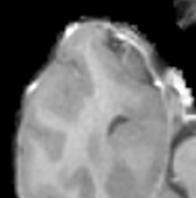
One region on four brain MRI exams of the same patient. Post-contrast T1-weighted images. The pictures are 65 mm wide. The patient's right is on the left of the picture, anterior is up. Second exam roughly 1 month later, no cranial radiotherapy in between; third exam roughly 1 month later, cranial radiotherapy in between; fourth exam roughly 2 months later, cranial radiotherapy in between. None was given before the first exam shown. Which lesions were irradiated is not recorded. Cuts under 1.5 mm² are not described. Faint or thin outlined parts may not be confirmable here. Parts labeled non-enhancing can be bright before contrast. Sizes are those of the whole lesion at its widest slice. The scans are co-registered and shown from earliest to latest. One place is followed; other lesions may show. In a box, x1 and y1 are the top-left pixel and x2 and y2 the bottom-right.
First exam: no lesion outlined at this place.
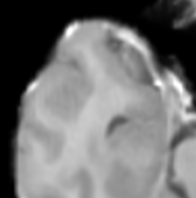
Second exam: no lesion outlined at this place.
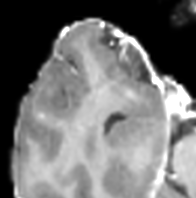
Third exam: 3 mm, 0.01 mL, box x1=39 y1=111 x2=44 y2=117.
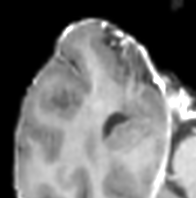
Fourth exam: no lesion outlined at this place.
A lesion in the right temporal lobe is followed. On the second exam, it has no outline yet. On the third exam, it has newly appeared (3 mm). On the fourth exam, it has no outline now; it measured 3 mm.